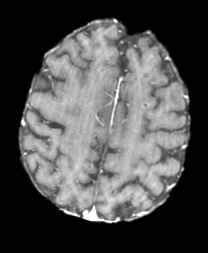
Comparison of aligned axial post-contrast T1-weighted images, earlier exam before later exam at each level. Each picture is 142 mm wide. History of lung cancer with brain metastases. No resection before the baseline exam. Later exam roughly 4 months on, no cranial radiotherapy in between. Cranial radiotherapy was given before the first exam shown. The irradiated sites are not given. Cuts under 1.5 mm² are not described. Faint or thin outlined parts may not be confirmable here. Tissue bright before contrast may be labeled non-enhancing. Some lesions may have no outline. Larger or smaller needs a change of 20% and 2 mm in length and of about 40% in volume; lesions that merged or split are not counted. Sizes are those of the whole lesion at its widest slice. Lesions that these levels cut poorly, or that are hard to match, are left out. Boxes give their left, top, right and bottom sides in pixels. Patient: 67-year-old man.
Level 1, earlier: lesion in the left frontal lobe, 7 mm, faint, box left=141, top=102, right=151, bottom=109.
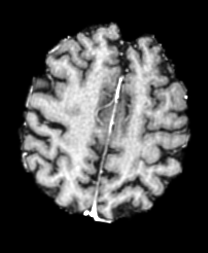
Level 1, later: the lesion in the left frontal lobe measures 6 mm against 7 mm before (volume 0.10 to 0.04 mL), box left=142, top=101, right=150, bottom=107.
- Outlined metastases on the whole exam: one earlier, one now.
- Their total volume went from 0.10 to 0.04 mL.